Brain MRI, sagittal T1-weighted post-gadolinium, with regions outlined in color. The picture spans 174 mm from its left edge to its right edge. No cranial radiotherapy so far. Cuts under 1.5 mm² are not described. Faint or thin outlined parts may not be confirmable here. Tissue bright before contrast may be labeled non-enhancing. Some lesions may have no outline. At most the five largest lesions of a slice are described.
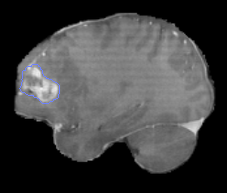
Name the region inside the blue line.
Postoperative cavity in the right frontal lobe, 34 × 24 mm.